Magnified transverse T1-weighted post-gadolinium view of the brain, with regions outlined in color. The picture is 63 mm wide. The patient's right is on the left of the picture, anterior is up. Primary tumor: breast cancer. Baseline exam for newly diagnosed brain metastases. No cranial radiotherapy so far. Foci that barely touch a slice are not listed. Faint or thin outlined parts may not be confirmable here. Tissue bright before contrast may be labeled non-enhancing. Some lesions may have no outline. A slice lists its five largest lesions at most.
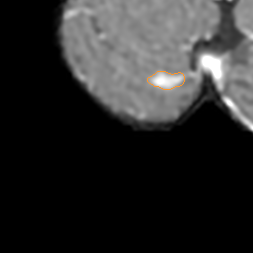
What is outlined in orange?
In the right cerebellar hemisphere there is an enhancing lesion, 9 × 5 mm.